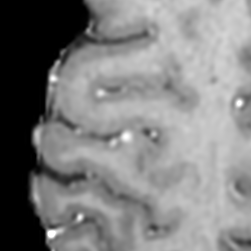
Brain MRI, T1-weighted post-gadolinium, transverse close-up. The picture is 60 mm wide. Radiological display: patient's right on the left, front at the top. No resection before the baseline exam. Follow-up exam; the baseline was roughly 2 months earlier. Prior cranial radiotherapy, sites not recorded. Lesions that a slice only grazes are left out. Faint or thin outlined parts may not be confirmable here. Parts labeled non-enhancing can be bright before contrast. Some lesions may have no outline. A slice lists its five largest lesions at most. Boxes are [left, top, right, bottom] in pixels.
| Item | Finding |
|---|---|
| Lesion 1 | metastasis in the right frontoparietal region, 4 mm; box [121, 130, 133, 145] |